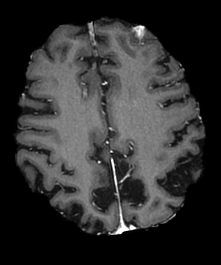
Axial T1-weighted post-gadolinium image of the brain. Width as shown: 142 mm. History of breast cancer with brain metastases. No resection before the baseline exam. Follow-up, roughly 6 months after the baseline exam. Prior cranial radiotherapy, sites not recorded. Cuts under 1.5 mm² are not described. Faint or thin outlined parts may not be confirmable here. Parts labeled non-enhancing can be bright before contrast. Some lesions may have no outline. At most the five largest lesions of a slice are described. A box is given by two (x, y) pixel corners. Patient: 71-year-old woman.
{"lesion 1": "enhancing lesion in the left frontal lobe, 10 × 8 mm; box (132, 25)-(146, 40)"}